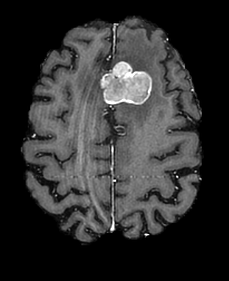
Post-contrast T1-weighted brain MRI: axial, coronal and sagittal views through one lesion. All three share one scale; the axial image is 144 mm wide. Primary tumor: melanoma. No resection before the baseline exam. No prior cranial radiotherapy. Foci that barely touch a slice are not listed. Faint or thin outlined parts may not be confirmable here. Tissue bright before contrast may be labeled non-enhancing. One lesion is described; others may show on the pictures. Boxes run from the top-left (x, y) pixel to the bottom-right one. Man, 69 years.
Axial: 34 × 29 mm, box (100, 61) to (153, 105).
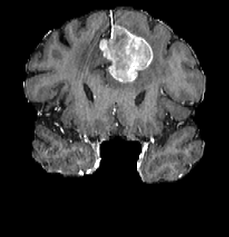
Coronal: 39 × 33 mm, box (99, 24) to (154, 84).
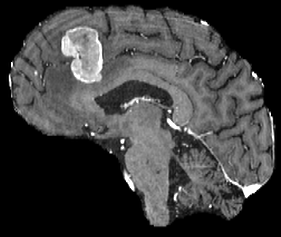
Sagittal: 39 × 28 mm, box (61, 28) to (104, 84).
The images show a lesion in the left cerebral hemisphere. Overall size: 34 × 29 mm axially, 37 mm craniocaudally; volume 14 mL. The part labeled non-enhancing makes up 50% of its volume.